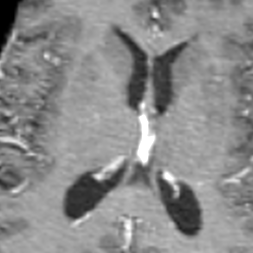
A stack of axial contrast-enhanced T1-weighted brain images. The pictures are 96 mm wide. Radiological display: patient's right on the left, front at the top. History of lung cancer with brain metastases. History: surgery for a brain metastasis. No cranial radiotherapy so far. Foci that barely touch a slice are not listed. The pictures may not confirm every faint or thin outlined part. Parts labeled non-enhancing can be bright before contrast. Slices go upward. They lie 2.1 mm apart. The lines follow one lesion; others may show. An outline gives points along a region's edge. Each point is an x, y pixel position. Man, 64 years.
Slice 1: the lesion has no outline here.
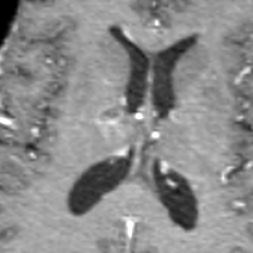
Slice 2: 15 × 12 mm, with a non-enhancing core, outline 115,103 120,111 118,121 123,124 119,128 125,131 126,136 119,137 118,133 111,126 109,126 111,140 107,141 99,127 92,120 99,106.
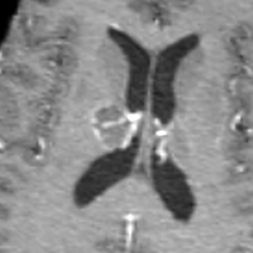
Slice 3: 20 × 18 mm, with a non-enhancing core, outline 107,100 112,100 114,105 125,107 130,113 131,121 139,123 137,134 132,136 125,149 106,150 103,143 94,140 88,113 95,107 104,105.
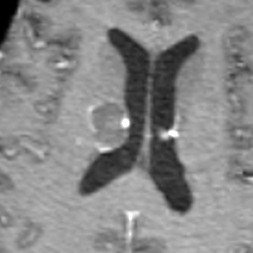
Slice 4: 21 × 17 mm, with a non-enhancing core, outline 111,99 124,114 122,123 124,134 110,150 101,154 94,147 94,143 98,140 98,134 88,128 87,122 83,118 85,112 83,108 88,105 96,105 98,101 101,103 109,103.
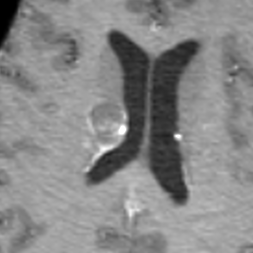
Slice 5: 19 × 16 mm, with a non-enhancing core, outline 101,103 117,105 126,114 126,134 112,150 98,148 98,139 87,129 83,115 89,105.
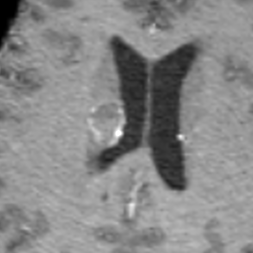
Slice 6: 17 × 16 mm, with a non-enhancing core, outline 106,100 124,108 124,123 120,126 124,134 113,144 94,140 94,133 87,121 92,116 89,107 96,107.
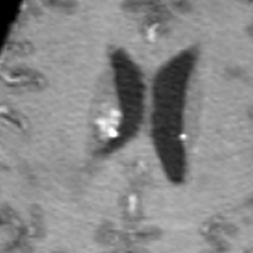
Slice 7: 13 × 11 mm, with a non-enhancing core, outline 112,107 120,111 117,126 118,136 103,139 94,119 109,116.
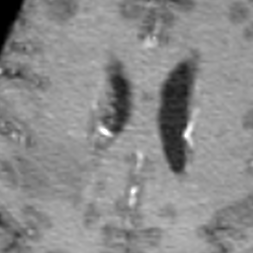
Slice 8: the lesion has no outline here.
The images show a ring-enhancing lesion in the right subinsular region. It measures 21 × 17 mm in the axial plane and 14 mm in total height, with a volume of 2.0 mL. About 66% of the lesion does not enhance.